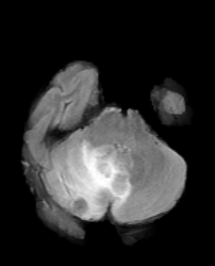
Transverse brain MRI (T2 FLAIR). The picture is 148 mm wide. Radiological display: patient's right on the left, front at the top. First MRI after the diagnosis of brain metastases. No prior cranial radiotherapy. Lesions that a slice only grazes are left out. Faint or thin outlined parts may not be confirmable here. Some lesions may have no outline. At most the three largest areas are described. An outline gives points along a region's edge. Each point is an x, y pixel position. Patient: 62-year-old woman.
A lesion of 21 × 17 mm in the right cerebellar hemisphere has surrounding bright signal, in keeping with edema, over 59 × 53 mm. Extent of the bright signal: outline 85,140 93,147 106,146 109,153 115,152 129,173 132,193 116,217 110,201 105,214 87,220 87,213 96,205 95,192 89,191 88,196 76,194 71,199 72,211 59,203 54,184 49,181 55,160 64,157 71,147.